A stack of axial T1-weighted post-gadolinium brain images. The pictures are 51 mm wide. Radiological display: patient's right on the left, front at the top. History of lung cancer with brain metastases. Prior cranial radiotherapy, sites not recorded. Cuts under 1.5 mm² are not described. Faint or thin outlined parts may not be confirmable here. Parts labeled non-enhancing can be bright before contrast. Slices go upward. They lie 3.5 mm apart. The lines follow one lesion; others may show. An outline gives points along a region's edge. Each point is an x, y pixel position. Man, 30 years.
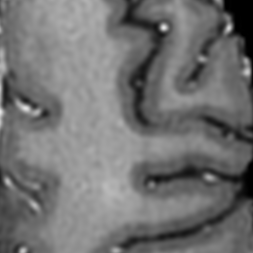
Slice 1: the lesion has no outline here.
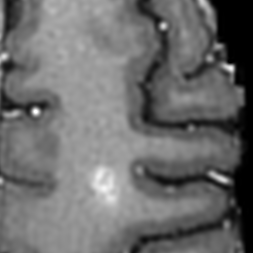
Slice 2: 9 × 6 mm, outline 97,164 116,169 121,177 121,198 113,208 103,207 88,185.
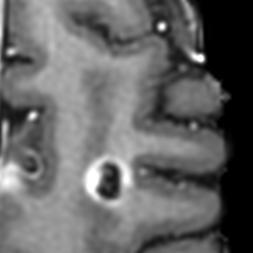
Slice 3: 11 × 11 mm, with a non-enhancing core, outline 106,153 125,160 135,174 126,203 115,211 92,202 81,185 92,160.
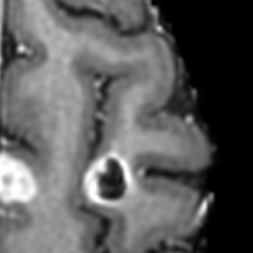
Slice 4: 12 × 11 mm, with a non-enhancing core, outline 104,151 126,155 134,170 137,192 120,207 95,207 85,197 85,171.
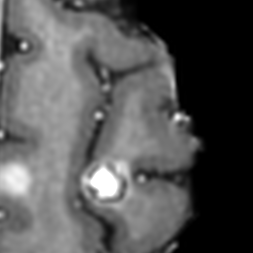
Slice 5: 12 × 11 mm, outline 104,158 130,162 134,197 124,207 95,207 78,190 79,172.
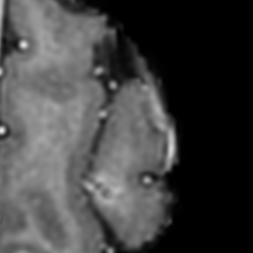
Slice 6: 7 × 6 mm, outline 98,174 116,179 123,190 123,198 119,197 110,208 92,197 92,181.
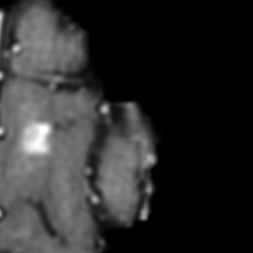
Slice 7: the lesion has no outline here.
{"lesion": "metastasis in the left frontal lobe", "size": "12 × 11 mm axial, 17 mm high, 1.1 mL", "non-enhancing core": "26%"}